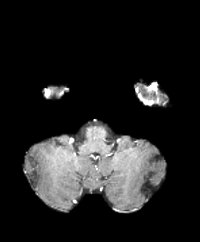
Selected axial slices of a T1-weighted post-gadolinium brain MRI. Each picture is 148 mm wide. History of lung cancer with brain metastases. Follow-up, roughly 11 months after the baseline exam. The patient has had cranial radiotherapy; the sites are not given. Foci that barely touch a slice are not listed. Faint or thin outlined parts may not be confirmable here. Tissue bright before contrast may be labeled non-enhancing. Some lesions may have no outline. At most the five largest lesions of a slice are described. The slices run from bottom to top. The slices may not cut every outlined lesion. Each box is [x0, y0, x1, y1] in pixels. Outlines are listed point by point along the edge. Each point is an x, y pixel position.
Slice 1: No lesion marked on this slice.
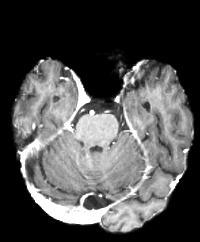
Slice 2: No lesion marked on this slice.
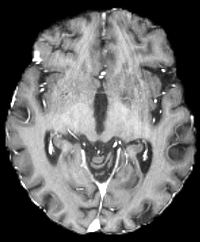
Slice 3: No metastasis is outlined at this level.
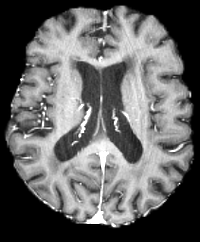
Slice 4: No lesion marked on this slice.
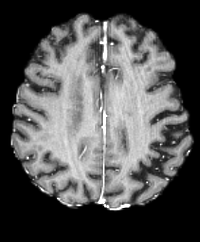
Slice 5: No lesion marked on this slice.
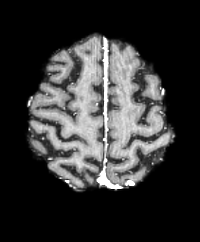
Slice 6: No metastasis is outlined at this level.
No metastasis is outlined on this exam.